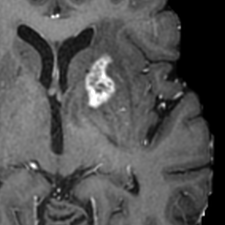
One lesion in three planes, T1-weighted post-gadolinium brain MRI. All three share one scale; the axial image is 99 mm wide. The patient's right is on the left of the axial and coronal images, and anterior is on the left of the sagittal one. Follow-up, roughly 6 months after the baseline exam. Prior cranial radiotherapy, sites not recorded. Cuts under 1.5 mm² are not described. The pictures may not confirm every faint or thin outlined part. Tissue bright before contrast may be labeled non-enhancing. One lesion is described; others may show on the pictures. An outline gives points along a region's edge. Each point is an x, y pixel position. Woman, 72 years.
Axial: 26 × 15 mm, outline 104,52 109,53 112,59 108,73 116,83 116,93 101,108 89,108 84,76 92,63.
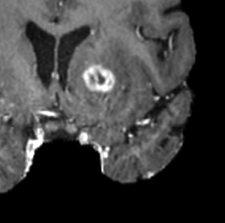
Coronal: 16 × 14 mm, outline 89,63 102,63 116,75 114,89 110,93 91,92 84,84 81,74.
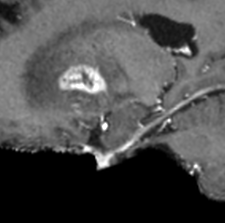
Sagittal: 23 × 14 mm, outline 78,63 100,65 99,72 108,83 107,93 92,95 82,91 61,90 57,84 60,73 70,65.
There is a metastasis in the left deep gray matter. Overall size: 26 × 15 mm axially, 14 mm craniocaudally; volume 1.9 mL. About 12% of the lesion does not enhance.